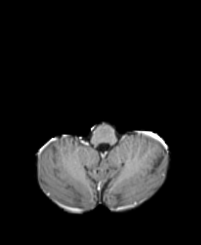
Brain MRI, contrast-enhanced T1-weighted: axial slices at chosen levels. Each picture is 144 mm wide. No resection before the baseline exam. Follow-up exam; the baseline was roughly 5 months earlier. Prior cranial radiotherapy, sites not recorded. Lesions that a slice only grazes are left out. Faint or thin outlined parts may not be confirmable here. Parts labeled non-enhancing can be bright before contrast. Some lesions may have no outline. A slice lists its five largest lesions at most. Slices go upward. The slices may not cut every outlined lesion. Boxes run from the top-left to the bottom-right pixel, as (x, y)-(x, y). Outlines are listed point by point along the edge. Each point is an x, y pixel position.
Slice 1: No metastasis is outlined at this level.
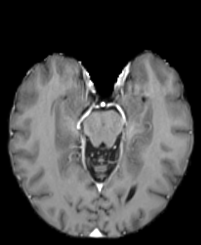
Slice 2: No lesion marked on this slice.
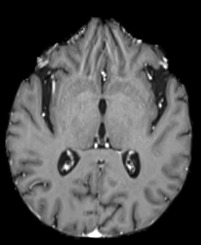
Slice 3: No lesion marked on this slice.
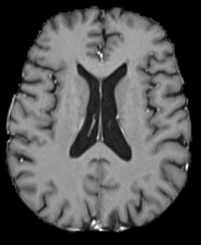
Slice 4: No metastasis recorded here.
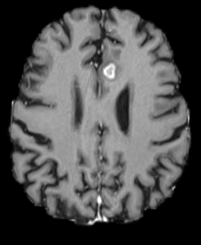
Slice 5: Metastasis in the left frontal lobe, 12 × 10 mm, outline (109, 63) (115, 64) (115, 78) (114, 79) (108, 79) (103, 74) (103, 69); enhancing lesion in the paramedian frontal region, 2 mm, box (109, 29)-(111, 31).
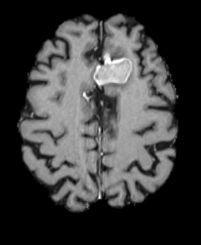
Slice 6: Metastasis in the left frontal lobe, 31 × 25 mm, outline (105, 53) (110, 54) (112, 60) (127, 57) (133, 61) (132, 72) (127, 82) (107, 83) (105, 85) (96, 83) (94, 80) (95, 68) (97, 64) (103, 62).
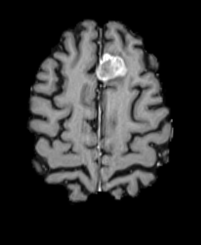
Slice 7: Metastatic lesion in the left frontal lobe, 23 × 21 mm, outline (105, 53) (123, 59) (123, 63) (126, 68) (125, 75) (118, 76) (107, 81) (99, 80) (97, 78) (96, 68).
{"metastases": "2, total 8.3 mL", "largest by volume": "31 × 25 mm in the left frontal lobe"}